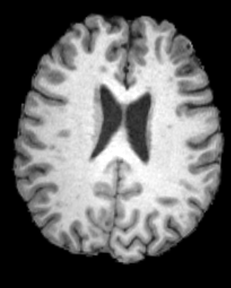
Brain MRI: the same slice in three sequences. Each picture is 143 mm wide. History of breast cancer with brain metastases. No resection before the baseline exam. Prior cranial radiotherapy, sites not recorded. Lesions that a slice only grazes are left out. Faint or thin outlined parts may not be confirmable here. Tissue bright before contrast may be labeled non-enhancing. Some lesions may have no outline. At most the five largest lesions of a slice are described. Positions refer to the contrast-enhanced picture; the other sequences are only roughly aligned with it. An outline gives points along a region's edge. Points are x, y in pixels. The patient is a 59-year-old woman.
Unenhanced T1-weighted image.
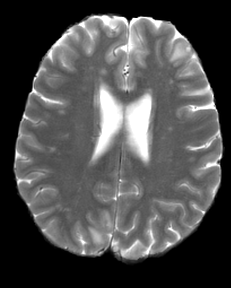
T2-weighted image.
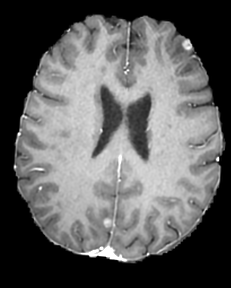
Contrast-enhanced T1-weighted image.
Findings: Two lesions are outlined on this slice. In the paramedian parieto-occipital region there is an enhancing nodule, 7 × 7 mm. T2/FLAIR-bright signal around it, in keeping with edema, spans 22 × 14 mm. Position: outline (104, 218) (111, 218) (113, 220) (112, 227) (110, 228) (104, 227) (103, 224). An enhancing metastasis in the left frontal lobe measures 9 × 6 mm. Surrounding edema measures 17 × 12 mm on this slice. In the picture: outline (185, 38) (190, 39) (192, 44) (191, 51) (186, 51) (183, 49) (182, 41).
Impression: Multiple brain metastases.